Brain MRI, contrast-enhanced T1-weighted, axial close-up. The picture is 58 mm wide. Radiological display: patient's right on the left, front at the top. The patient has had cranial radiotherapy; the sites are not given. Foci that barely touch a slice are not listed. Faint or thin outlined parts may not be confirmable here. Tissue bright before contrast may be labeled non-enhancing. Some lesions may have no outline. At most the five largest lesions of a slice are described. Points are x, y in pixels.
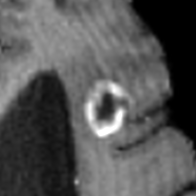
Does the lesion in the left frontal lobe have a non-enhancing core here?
Yes, a non-enhancing core is outlined in it.
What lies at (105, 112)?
There is an enhancing metastasis in the left frontal lobe, measuring 17 × 14 mm. It is ring-enhancing.